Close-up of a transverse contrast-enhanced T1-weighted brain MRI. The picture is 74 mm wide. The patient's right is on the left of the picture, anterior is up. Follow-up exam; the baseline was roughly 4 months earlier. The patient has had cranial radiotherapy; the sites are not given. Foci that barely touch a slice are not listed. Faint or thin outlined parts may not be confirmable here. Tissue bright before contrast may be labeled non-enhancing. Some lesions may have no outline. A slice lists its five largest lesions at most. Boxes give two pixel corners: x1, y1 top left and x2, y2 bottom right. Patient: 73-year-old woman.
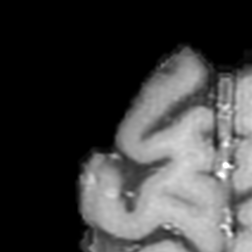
Findings: A faint lesion, 4 mm, lies in the right frontal region. Location in the picture: box x1=104 y1=187 x2=118 y2=199.
Impression: Lesion in the right frontal region.